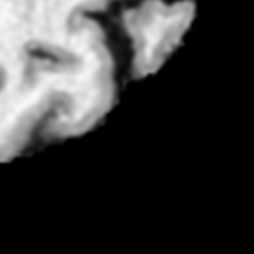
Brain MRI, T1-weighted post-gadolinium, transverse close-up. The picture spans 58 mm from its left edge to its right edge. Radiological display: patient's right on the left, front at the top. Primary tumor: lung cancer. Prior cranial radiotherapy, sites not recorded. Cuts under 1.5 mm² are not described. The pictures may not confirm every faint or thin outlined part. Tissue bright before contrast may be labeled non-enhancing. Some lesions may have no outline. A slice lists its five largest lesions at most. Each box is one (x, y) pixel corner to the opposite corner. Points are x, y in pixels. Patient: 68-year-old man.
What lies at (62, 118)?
An enhancing nodule in the left parietal lobe measures 2 mm.
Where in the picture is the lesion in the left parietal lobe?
Box (58, 113) to (67, 123).
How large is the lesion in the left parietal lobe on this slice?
About 2 mm.